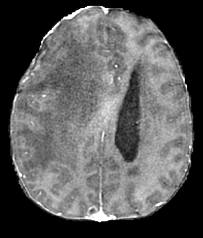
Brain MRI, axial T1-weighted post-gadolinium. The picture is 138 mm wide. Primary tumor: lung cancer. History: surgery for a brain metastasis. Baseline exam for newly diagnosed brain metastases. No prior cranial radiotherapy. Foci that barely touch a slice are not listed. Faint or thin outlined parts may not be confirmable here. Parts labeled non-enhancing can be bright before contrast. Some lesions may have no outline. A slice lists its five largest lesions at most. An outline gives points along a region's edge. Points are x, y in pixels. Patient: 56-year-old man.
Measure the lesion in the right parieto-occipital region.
About 8 × 7 mm.
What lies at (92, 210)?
An enhancing lesion in the right parieto-occipital region measures 8 × 7 mm. It has a non-enhancing center.